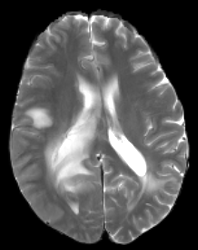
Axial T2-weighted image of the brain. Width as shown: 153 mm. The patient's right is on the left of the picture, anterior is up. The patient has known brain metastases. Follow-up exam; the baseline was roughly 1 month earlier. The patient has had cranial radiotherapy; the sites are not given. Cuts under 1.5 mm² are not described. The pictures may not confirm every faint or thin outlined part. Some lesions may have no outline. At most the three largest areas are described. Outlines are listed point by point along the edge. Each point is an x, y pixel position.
- An area of bright signal 68 × 45 mm across, edema or treatment change, touches no outlined lesion on this slice. Extent of the bright signal: outline (88, 112) (94, 113) (100, 129) (89, 150) (91, 158) (85, 163) (87, 167) (97, 172) (92, 180) (94, 187) (78, 197) (58, 193) (49, 179) (46, 146) (62, 125) (70, 129) (80, 113).
- An area of bright signal 30 × 29 mm across, edema or treatment change, touches no outlined lesion on this slice. Extent of the bright signal: outline (148, 158) (155, 163) (154, 172) (156, 175) (159, 177) (175, 176) (177, 179) (177, 182) (170, 182) (164, 187) (163, 193) (155, 197) (146, 197) (145, 194) (141, 193) (140, 177) (144, 176) (148, 171).
- An area of bright signal 23 × 18 mm across, edema or treatment change, touches no outlined lesion on this slice. Extent of the bright signal: outline (35, 106) (48, 107) (55, 120) (52, 127) (36, 128) (34, 126) (34, 121) (27, 112).